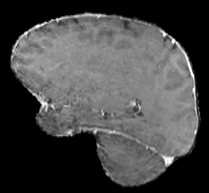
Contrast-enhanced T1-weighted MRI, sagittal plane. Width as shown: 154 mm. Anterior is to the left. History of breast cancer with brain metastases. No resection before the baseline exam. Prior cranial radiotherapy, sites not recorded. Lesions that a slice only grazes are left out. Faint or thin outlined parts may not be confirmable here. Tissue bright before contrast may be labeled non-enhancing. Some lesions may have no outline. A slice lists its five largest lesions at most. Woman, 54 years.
- Over the right cerebral hemisphere there is a thin, surface-based enhancing metastasis, 146 mm from end to end in two parts.